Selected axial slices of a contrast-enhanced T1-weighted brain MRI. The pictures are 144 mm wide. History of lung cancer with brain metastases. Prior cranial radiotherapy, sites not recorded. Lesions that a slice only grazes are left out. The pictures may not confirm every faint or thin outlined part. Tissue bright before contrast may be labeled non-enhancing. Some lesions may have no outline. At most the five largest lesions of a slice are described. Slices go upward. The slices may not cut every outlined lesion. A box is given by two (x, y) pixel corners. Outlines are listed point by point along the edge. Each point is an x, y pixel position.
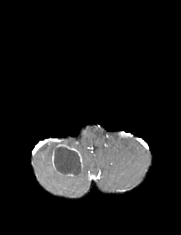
Slice 1: Centrally non-enhancing metastasis in the right cerebellar hemisphere, 31 × 25 mm, box (51, 144)-(84, 177).
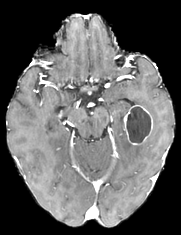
Slice 2: Largely non-enhancing metastasis in the left temporo-insular region, 34 × 25 mm, box (123, 104)-(153, 146).
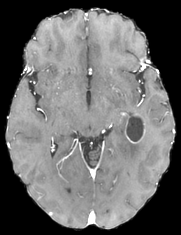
Slice 3: Metastasis in the right occipital lobe, 5 mm, box (49, 211)-(54, 216); largely non-enhancing lesion in the left temporo-insular region, 26 × 19 mm, box (123, 113)-(147, 145).
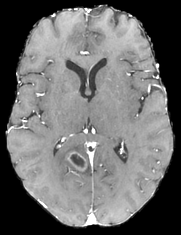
Slice 4: Largely non-enhancing lesion in the right parieto-occipital region, 20 × 13 mm, box (66, 151)-(88, 172).
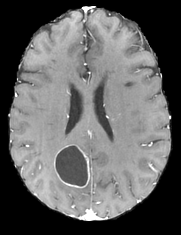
Slice 5: Ring-enhancing lesion in the right parieto-occipital region, 38 × 30 mm, box (54, 143)-(91, 189).
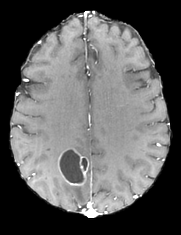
Slice 6: Largely non-enhancing metastasis in the right parieto-occipital region, 34 × 27 mm, box (57, 147)-(90, 187).
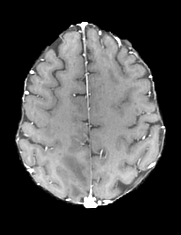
Slice 7: Faint lesion in the left frontal lobe, 4 mm, box (103, 58)-(106, 62); metastatic lesion in the left frontal lobe, 7 × 6 mm, box (134, 107)-(142, 115).
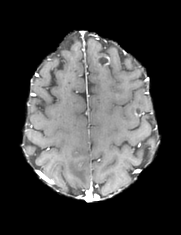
Slice 8: Lesion in the left frontal lobe, 12 × 11 mm, box (98, 55)-(110, 66); metastatic lesion in the left frontal lobe, 9 × 7 mm, box (134, 107)-(142, 117).
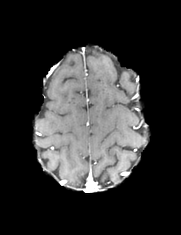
Slice 9: No lesion marked on this slice.
Findings: The exam shows six outlined metastases, 38 mL in all. The largest by volume, 38 × 30 mm, is in the right parieto-occipital region. Supratentorial: five; infratentorial: one.
Impression: Multiple brain metastases.